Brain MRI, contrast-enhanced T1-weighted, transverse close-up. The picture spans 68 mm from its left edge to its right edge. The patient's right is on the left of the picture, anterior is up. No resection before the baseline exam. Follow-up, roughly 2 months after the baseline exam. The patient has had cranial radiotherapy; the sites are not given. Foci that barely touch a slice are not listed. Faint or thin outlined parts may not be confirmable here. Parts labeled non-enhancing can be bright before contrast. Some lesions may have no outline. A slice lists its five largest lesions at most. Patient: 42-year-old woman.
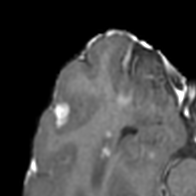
{"lesion 1": "enhancing lesion in the right temporal lobe, 10 × 7 mm", "lesion 2": "enhancing lesion in the right cerebral hemisphere, 3 mm"}